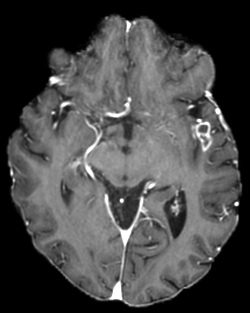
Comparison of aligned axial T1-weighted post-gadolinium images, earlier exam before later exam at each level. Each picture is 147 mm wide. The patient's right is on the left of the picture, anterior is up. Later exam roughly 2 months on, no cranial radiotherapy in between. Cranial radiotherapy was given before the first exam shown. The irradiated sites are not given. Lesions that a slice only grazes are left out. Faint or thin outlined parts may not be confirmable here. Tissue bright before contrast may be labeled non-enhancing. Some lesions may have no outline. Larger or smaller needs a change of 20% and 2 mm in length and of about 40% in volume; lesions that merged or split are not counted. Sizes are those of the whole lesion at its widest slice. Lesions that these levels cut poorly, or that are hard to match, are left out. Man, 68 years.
Level 1, earlier: enhancement along the surgical cavity in the left temporo-insular region, 20 mm.
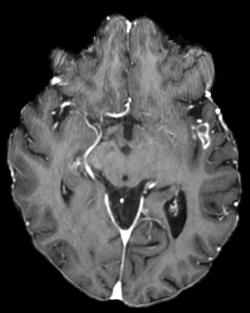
Level 1, later: the enhancement along the surgical cavity in the left temporo-insular region measures 17 mm, previously 20 mm (volume 1.5 to 0.85 mL).
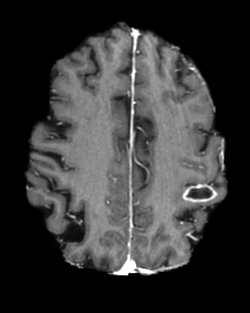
Level 2, earlier: lesion in the left frontoparietal region, 21 mm.
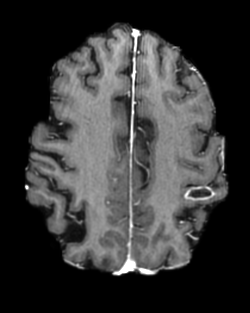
Level 2, later: the lesion in the left frontoparietal region measures 19 mm against 21 mm before (volume 2.1 to 1.4 mL).
Findings: Outlined metastases on the whole exam apart from tissue at the site of surgery: one earlier, one now. Their volume is 1.4 mL, previously 2.1 mL.